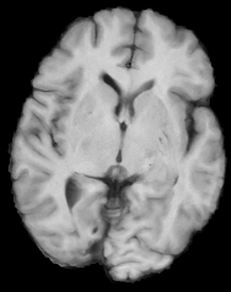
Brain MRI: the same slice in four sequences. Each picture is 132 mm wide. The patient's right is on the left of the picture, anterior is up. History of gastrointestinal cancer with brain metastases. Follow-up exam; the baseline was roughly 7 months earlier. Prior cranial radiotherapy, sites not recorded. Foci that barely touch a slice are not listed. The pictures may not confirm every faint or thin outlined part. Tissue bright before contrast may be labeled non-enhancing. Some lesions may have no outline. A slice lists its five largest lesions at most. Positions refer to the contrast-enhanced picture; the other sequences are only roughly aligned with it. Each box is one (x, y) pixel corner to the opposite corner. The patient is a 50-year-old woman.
Pre-contrast T1-weighted image.
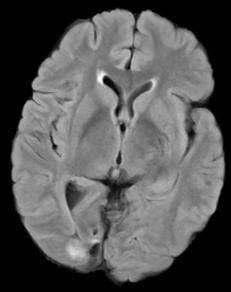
T2 FLAIR image.
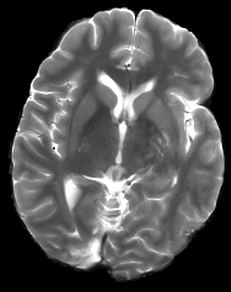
T2-weighted image.
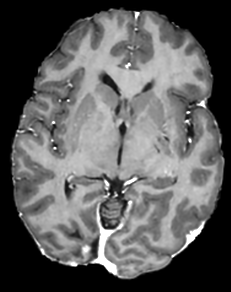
Post-contrast T1-weighted image.
A resection cavity of 14 × 7 mm lies near the tentorium on the right. T2/FLAIR-bright signal of 13 × 11 mm, edema or treatment change, borders it. Position: box (86, 242) to (99, 264). There is enhancing tissue at the cavity margin near the tentorium on the right, measuring 11 × 5 mm. The bright signal around the cavity reaches it. Location in the picture: box (82, 244) to (91, 263).